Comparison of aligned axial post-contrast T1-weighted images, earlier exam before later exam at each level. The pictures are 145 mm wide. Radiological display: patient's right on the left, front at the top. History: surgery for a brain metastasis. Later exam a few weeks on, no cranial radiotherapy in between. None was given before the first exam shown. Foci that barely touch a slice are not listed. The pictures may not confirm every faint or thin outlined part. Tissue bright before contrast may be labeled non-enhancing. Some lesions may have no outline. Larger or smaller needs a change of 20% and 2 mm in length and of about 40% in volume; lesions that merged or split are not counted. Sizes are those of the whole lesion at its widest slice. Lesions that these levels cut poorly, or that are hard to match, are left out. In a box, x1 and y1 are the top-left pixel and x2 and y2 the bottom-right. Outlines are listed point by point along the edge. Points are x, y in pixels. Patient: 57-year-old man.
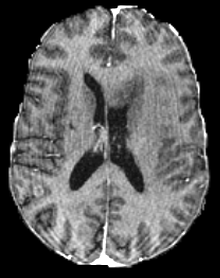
Level 1, earlier: lesion in the right temporoparietal region, 8 mm, faint, box x1=33 y1=184 x2=44 y2=196.
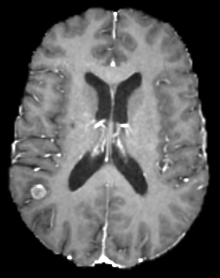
Level 1, later: the lesion in the right temporoparietal region has grown from 8 to 12 mm (volume 0.21 to 0.63 mL), box x1=31 y1=184 x2=47 y2=199.
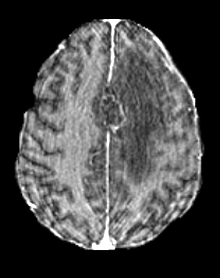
Level 2, earlier: enhancing tissue at the cavity margin in the left cerebral hemisphere, 26 mm, parts at outline 109,93 113,93 114,94 114,97 115,98 117,98 121,100 122,102 128,107 128,117 127,115 125,113 125,110 124,109 122,109 121,105 120,104 118,104 115,101 114,101 113,100 113,98 111,96 109,96 and box x1=109 y1=124 x2=111 y2=128 and box x1=111 y1=130 x2=118 y2=133.
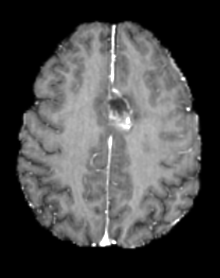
Level 2, later: the enhancing tissue at the cavity margin in the left cerebral hemisphere has a volume of 2.2 mL, previously 0.69 mL, box x1=107 y1=88 x2=133 y2=130.
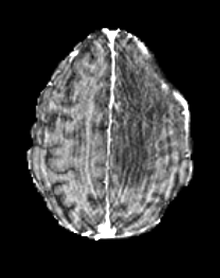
Level 3, earlier: no lesion outlined.
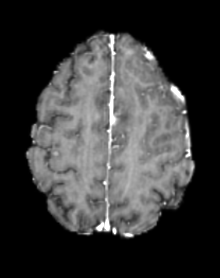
Level 3, later: the lesion in the right frontoparietal region was not there before and measures 4 mm, box x1=53 y1=152 x2=58 y2=156.
{"changes": "one larger, one new"}